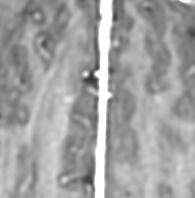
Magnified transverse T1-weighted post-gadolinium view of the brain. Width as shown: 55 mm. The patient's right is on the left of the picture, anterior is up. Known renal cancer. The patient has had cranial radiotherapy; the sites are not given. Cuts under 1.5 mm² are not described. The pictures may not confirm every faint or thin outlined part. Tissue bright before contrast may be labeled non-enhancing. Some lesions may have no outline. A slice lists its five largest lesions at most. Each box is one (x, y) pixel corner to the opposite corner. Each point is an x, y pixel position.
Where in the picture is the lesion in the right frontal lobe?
Box (63, 95) to (72, 103).
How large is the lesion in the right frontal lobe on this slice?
About 3 mm.
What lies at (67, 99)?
An enhancing nodule, 3 mm, lies in the right frontal lobe.